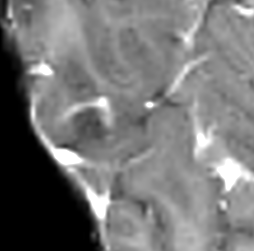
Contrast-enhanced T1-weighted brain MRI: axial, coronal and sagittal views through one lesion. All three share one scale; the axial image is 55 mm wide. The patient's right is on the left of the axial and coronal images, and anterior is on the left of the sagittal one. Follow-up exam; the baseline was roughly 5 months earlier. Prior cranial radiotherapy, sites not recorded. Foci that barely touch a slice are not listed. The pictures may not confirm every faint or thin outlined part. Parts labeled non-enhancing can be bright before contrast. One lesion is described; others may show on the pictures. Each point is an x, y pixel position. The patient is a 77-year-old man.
Axial: 10 mm long and up to 3 mm thick, (102, 103).
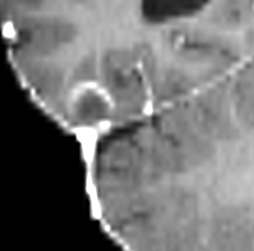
Coronal: 11 mm long and up to 3 mm thick, (79, 90).
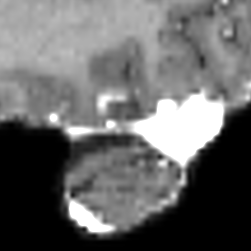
Sagittal: 8 × 6 mm, (103, 97).
There is enhancement along the surgical cavity in the right temporal lobe. It extends over 10 mm in the axial plane and 7 mm in height; volume 0.14 mL.